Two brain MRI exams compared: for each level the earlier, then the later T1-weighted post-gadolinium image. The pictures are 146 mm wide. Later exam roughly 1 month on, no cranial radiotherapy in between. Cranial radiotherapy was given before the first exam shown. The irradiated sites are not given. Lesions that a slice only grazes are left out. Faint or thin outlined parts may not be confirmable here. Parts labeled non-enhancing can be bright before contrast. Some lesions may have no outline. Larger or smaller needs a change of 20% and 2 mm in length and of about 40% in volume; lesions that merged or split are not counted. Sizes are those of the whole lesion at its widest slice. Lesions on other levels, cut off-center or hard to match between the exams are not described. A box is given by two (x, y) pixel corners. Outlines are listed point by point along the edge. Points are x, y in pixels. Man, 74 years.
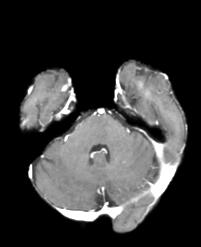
Level 1, earlier: lesion over the right temporal region, 14 mm, outline (68, 78) (71, 78) (71, 87) (68, 88) (66, 91) (62, 91) (62, 87) (68, 82).
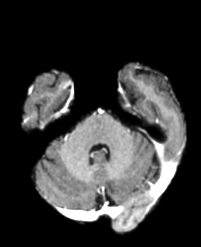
Level 1, later: the lesion over the right temporal region has a volume of 0.06 mL, previously 0.50 mL, outline (69, 80) (71, 80) (71, 85) (70, 85) (69, 87) (64, 88) (64, 86) (69, 82).
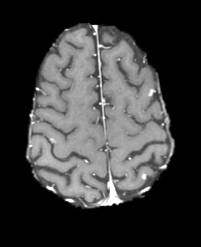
Level 2, earlier: lesion in the left frontal lobe, 9 mm, outline (151, 88) (154, 89) (154, 94) (153, 96) (148, 96); lesion in the left parietal lobe, 5 mm, outline (142, 174) (147, 174) (146, 180) (142, 179); lesion in the right frontoparietal region, 5 mm, outline (50, 138) (54, 138) (56, 142) (52, 142).
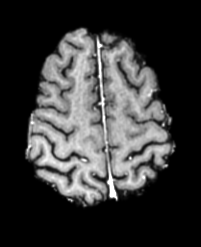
Level 2, later: the lesion in the left frontal lobe measures 7 mm, previously 9 mm (volume 0.12 to 0.04 mL), outline (151, 89) (153, 90) (153, 92) (152, 92) (151, 93) (151, 97) (148, 97) (148, 94) (149, 93) (149, 92) (150, 92) (151, 91); the lesion in the left parietal lobe measures 4 mm, previously 5 mm (volume 0.05 to 0.03 mL), box (142, 175)-(145, 179); the lesion in the right frontoparietal region is no longer outlined (previously 5 mm).
{"changes": "one no longer outlined"}